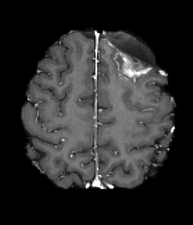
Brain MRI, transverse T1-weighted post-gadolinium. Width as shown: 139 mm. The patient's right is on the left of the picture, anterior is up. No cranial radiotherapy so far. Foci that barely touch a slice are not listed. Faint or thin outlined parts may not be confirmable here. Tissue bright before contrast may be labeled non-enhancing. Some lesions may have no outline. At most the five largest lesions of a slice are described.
{"cavity": "in the left frontal lobe, 18 × 12 mm", "lesion 1": "enhancing tissue at the cavity margin in the left frontal lobe, 24 × 16 mm in three parts"}